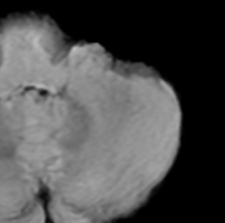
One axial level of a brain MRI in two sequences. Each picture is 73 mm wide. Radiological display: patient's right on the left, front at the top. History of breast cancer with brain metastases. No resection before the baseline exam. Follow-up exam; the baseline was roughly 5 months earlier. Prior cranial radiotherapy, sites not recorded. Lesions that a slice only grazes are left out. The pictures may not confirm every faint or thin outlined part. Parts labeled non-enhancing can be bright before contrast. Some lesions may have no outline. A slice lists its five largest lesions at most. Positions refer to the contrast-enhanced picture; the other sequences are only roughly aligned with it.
T2 FLAIR image.
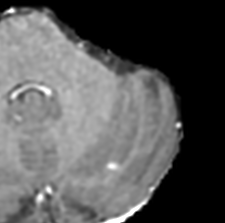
T1-weighted post-gadolinium image.
Findings: In the left cerebellar hemisphere there is an enhancing lesion, 5 mm. There is no edema around it at this level.
Impression: Enhancing lesion in the left cerebellar hemisphere.